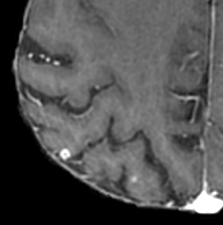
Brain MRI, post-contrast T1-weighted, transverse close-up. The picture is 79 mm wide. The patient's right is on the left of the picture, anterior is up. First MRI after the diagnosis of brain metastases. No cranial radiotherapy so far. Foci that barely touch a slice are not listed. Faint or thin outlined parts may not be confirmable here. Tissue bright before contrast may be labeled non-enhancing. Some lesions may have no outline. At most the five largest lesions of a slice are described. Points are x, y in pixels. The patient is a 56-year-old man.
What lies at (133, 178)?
In the right parietal lobe there is an enhancing lesion, 3 mm.